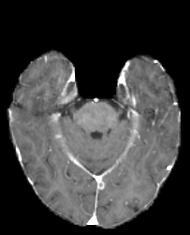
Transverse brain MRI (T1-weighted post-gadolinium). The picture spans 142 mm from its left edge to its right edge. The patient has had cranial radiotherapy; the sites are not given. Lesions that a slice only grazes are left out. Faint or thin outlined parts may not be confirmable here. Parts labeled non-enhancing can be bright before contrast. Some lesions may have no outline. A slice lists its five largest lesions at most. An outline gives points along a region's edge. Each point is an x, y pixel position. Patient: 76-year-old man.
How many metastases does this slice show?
One: 8 × 8 mm near the midline.
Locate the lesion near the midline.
Outline (101, 181) (106, 183) (106, 187) (104, 190) (97, 190) (97, 182).